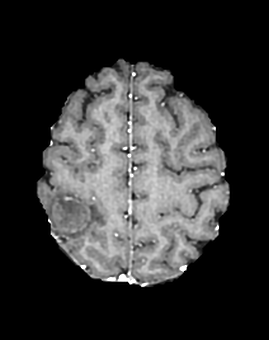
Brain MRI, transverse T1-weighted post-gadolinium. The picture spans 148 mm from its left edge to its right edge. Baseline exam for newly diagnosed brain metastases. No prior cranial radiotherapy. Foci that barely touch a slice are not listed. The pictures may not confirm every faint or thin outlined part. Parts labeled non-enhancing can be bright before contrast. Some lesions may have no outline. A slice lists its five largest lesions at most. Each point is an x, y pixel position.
- A ring-enhancing lesion in the right frontoparietal region measures 22 × 16 mm. It is ring-enhancing. Position: (74, 216).